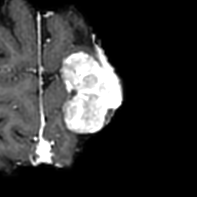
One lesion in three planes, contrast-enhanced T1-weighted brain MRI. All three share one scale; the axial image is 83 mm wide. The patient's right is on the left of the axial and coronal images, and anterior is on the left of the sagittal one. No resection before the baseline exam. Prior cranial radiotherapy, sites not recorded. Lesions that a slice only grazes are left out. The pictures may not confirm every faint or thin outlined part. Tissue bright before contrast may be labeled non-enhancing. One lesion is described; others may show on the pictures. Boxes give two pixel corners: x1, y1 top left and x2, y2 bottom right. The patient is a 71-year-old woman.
Axial: 39 × 28 mm, box x1=60 y1=45 x2=121 y2=135.
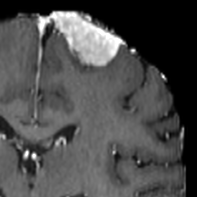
Coronal: 33 × 20 mm, box x1=51 y1=11 x2=124 y2=68.
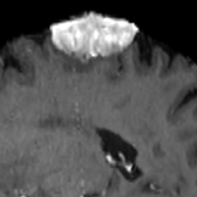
Sagittal: 37 × 22 mm, box x1=50 y1=11 x2=138 y2=63.
The images show an enhancing metastasis in the left frontoparietal region. It measures 39 × 28 mm in the axial plane and 24 mm in total height, with a volume of 9.0 mL.